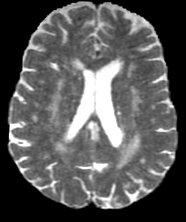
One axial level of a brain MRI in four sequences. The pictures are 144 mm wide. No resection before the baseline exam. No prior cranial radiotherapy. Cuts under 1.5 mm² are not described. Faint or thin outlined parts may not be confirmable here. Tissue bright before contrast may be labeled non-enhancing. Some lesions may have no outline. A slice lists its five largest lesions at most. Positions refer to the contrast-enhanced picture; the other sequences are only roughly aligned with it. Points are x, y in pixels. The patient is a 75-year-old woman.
T2-weighted image.
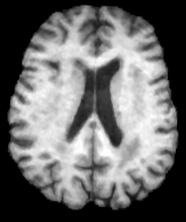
Unenhanced T1-weighted image.
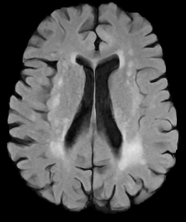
T2 FLAIR image.
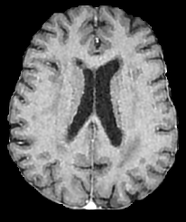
Post-contrast T1-weighted image.
An enhancing metastasis in the left parieto-occipital region measures 7 × 6 mm. Position: (128, 186).